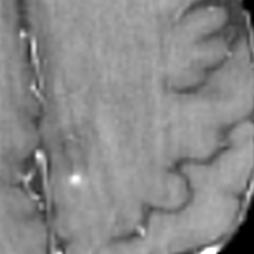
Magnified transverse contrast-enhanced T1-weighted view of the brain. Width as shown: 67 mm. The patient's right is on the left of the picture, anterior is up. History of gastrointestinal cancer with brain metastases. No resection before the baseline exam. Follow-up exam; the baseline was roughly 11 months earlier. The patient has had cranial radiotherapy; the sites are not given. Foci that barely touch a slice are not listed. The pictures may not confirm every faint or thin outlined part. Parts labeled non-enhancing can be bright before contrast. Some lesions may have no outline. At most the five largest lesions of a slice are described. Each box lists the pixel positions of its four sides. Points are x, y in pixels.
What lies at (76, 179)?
An enhancing lesion, 4 mm, lies in the left cerebral hemisphere.
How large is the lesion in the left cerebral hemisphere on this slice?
About 4 mm.
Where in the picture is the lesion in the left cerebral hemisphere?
Box left=70, top=173, right=84, bottom=187.